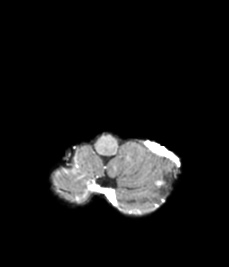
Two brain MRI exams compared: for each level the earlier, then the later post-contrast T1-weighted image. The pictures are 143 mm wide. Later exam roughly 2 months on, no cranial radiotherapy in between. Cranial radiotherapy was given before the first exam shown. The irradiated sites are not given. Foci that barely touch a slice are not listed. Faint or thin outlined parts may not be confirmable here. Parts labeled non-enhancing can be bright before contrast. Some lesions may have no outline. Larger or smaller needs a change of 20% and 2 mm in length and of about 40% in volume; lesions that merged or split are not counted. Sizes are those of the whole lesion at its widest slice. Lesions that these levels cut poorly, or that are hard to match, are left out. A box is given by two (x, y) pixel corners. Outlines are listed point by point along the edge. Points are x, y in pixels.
Level 1, earlier: lesion in the left cerebellar hemisphere, 8 mm, outline (156, 180) (165, 181) (159, 188) (154, 184) (154, 181).
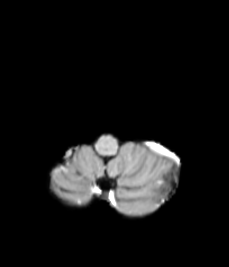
Level 1, later: the lesion in the left cerebellar hemisphere has a volume of 0.03 mL, previously 0.12 mL, box (157, 179)-(163, 185).
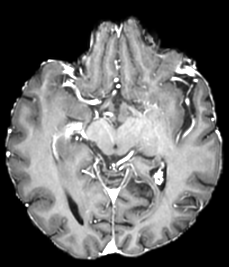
Level 2, earlier: lesion in the left occipital lobe, 2 mm, faint, box (138, 233)-(141, 236).
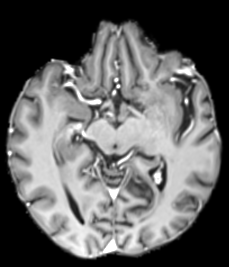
Level 2, later: the lesion in the left occipital lobe is no longer outlined (previously 2 mm).
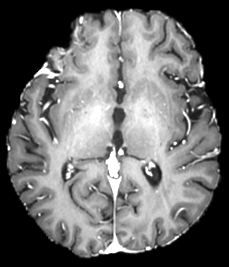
Level 3, earlier: lesion in the right deep gray matter, 3 mm, faint, box (87, 152)-(90, 155).
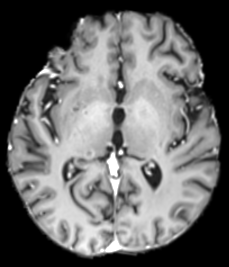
Level 3, later: the lesion in the right deep gray matter increased from 3 to 8 mm (volume 0.01 to 0.16 mL), outline (92, 149) (95, 152) (94, 158) (89, 160) (85, 159) (84, 152) (87, 152).
Findings: Among the lesions described: one larger and one no longer outlined.